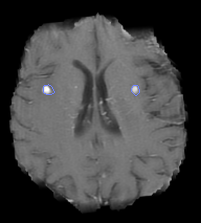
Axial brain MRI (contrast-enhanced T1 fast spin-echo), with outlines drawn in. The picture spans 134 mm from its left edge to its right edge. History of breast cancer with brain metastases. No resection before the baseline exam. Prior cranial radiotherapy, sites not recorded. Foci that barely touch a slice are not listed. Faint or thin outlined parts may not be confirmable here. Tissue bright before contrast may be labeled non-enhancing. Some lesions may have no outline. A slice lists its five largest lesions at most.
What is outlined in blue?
A metastasis, 8 × 6 mm, lies in the right fronto-insular region. In the left deep gray matter there is an enhancing metastasis, 6 × 5 mm.